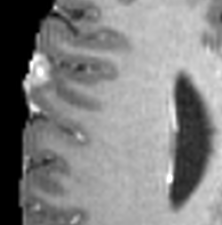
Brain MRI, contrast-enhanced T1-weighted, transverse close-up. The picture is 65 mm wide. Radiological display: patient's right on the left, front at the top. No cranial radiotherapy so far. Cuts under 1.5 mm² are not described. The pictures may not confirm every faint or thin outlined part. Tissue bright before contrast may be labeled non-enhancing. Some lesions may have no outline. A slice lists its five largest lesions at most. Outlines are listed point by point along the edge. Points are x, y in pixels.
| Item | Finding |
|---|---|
| Lesion 1 | enhancing nodule in the right frontal region, 11 × 7 mm; outline 34,54 46,54 50,64 49,80 40,88 32,88 25,78 |